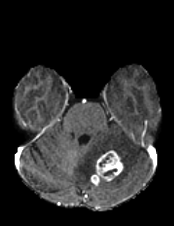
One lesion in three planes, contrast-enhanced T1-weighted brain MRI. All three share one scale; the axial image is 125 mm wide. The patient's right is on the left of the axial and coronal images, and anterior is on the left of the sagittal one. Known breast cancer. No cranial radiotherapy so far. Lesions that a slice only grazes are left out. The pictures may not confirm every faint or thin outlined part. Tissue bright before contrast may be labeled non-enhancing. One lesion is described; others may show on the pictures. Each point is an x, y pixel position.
Axial: 30 × 20 mm, (109, 165).
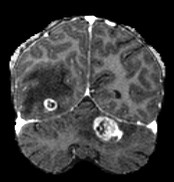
Coronal: 25 × 18 mm, (105, 128).
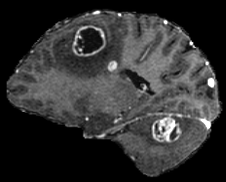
Sagittal: 23 × 20 mm, (167, 130).
- There is an enhancing metastasis in the left cerebellar hemisphere.
- Overall size: 30 × 20 mm axially, 20 mm craniocaudally; volume 4.7 mL.
- The non-enhancing core makes up 18% of its volume.